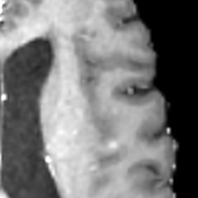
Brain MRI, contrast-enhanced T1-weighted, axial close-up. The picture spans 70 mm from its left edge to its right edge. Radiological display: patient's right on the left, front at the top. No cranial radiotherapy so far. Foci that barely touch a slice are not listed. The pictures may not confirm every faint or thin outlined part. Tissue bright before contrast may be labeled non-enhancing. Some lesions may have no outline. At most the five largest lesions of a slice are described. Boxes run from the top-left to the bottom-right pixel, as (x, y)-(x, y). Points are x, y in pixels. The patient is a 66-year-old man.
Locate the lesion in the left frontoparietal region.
Box (108, 142)-(120, 148).
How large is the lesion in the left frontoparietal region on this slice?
About 4 mm.